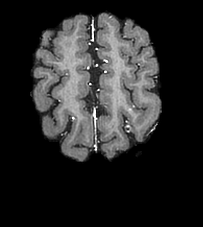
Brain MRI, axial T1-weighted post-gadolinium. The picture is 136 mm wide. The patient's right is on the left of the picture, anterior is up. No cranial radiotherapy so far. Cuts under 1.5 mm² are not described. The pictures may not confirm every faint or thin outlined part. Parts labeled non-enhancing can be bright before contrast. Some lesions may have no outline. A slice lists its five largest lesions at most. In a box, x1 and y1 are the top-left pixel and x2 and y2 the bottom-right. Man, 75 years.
There is an enhancing lesion in the left frontal lobe, measuring 6 × 4 mm. Position: box x1=125 y1=124 x2=131 y2=133.